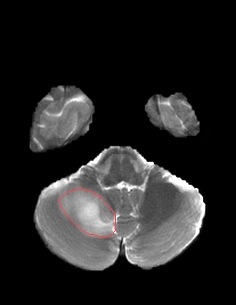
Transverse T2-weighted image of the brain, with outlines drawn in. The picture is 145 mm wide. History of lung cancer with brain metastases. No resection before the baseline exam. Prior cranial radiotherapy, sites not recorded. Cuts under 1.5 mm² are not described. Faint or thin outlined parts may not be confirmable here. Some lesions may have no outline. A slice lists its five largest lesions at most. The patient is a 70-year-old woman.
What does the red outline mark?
Edema, covering 6.5 cm² of this slice.